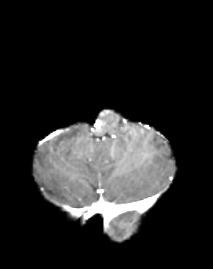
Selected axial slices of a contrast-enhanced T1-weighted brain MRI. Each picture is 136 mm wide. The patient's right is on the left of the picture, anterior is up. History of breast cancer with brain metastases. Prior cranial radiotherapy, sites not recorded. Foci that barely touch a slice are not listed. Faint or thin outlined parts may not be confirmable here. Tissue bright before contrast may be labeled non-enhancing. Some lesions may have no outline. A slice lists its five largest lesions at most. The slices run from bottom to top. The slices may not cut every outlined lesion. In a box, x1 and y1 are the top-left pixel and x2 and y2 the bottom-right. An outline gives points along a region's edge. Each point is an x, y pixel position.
Slice 1: No lesion marked on this slice.
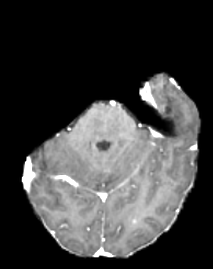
Slice 2: Enhancing lesion in the left temporo-occipital region, 4 mm.
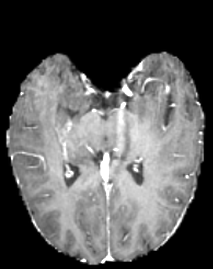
Slice 3: No lesion marked on this slice.
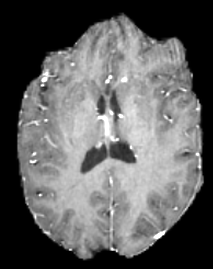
Slice 4: Metastasis in the left cerebral hemisphere, 5 × 4 mm.
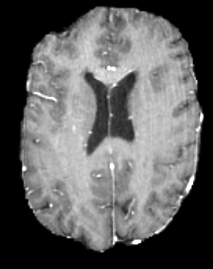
Slice 5: No lesion marked on this slice.
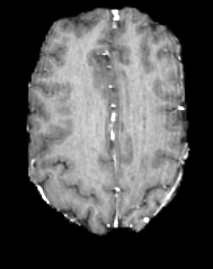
Slice 6: No metastasis is outlined at this level.
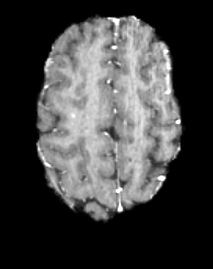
Slice 7: Enhancing metastasis in the right frontal lobe, 4 mm.
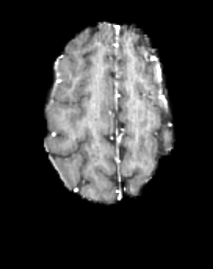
Slice 8: No metastasis recorded here.
- Three metastases are outlined on this exam, with a total volume of 0.12 mL.
- The largest by volume, 5 × 4 mm, is in the left cerebral hemisphere.